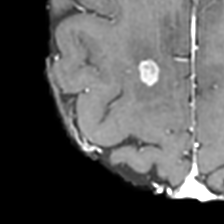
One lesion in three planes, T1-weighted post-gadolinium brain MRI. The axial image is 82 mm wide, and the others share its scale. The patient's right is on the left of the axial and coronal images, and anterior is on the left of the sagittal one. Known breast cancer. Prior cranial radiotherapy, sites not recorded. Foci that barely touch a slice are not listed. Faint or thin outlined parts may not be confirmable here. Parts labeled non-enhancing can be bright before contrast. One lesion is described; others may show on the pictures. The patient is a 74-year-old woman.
Axial: 11 × 9 mm.
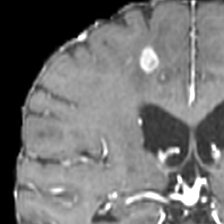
Coronal: 12 × 8 mm.
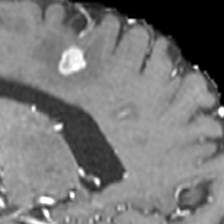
Sagittal: 13 × 10 mm.
- The images show an enhancing metastasis in the right frontal lobe.
- It measures 11 × 9 mm in the axial plane and 12 mm in total height, with a volume of 0.46 mL.